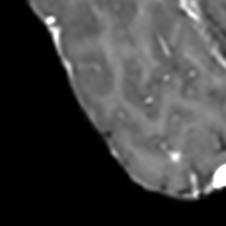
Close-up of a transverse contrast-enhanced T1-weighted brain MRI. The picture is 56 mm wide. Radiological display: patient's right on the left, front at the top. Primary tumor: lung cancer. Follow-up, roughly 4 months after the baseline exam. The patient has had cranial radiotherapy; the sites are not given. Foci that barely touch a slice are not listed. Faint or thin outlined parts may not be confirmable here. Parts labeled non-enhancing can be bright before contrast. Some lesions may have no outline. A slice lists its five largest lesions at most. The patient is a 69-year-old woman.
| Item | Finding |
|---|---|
| Lesion 1 | enhancing metastasis near the tentorium on the right, 4 mm |